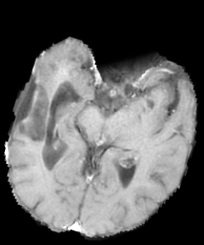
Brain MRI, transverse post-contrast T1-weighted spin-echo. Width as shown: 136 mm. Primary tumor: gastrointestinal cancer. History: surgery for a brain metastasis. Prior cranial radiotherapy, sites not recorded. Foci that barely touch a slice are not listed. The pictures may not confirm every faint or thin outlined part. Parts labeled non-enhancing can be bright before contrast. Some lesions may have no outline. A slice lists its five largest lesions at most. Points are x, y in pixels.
Postoperative cavity in the right temporal lobe, 37 × 21 mm. Position: (35, 129). Enhancing tissue at the cavity margin, 4 mm, lies in the right temporal lobe. Location in the picture: (35, 98).